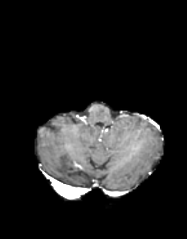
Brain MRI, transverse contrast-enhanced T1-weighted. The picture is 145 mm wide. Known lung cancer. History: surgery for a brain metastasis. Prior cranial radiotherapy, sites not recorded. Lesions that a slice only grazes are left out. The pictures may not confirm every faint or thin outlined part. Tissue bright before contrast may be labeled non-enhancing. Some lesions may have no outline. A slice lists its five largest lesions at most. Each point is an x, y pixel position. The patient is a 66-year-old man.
Findings: There is a surgical cavity in the right cerebellar hemisphere, 30 × 15 mm on this slice. Position: (63, 159). There is enhancing tissue at the cavity margin over the right cerebellar hemisphere, measuring 15 × 11 mm. In the picture: (75, 165).
Impression: Enhancing tissue at the cavity margin over the right cerebellar hemisphere.